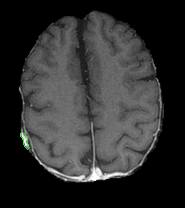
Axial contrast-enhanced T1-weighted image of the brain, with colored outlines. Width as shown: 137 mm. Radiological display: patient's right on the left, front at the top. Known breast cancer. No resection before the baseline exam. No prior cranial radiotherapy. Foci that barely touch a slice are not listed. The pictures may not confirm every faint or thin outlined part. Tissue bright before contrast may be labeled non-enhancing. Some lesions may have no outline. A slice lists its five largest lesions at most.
Green: tumor.
- A thin, surface-based enhancing metastasis, 13 mm long and up to 3 mm thick, lies over the right parietal region.